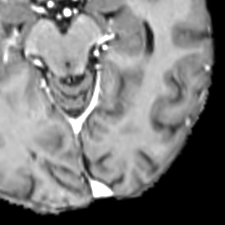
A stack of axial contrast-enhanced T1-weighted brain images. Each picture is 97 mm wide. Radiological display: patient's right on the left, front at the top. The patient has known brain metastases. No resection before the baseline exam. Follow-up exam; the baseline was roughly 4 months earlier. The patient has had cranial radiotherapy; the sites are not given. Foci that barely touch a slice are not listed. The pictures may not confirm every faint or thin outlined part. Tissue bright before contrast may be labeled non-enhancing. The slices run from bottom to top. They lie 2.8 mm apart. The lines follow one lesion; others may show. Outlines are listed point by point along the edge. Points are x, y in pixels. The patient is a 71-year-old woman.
Slice 1: the lesion has no outline here.
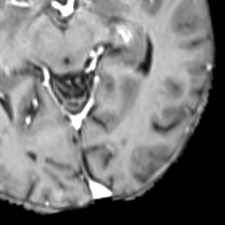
Slice 2: 11 mm long and up to 2 mm thick, outline 166,163 169,163 169,167 166,170 163,171 155,179 150,179 152,174 154,174.
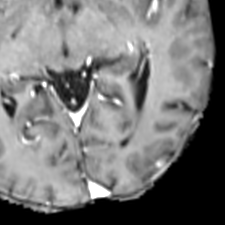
Slice 3: 12 mm from end to end in two parts, with a non-enhancing core, parts at outline 159,158 164,158 170,163 171,171 168,174 161,175 151,182 150,178 158,170 158,169 155,168 155,161 and outline 152,165 154,169 149,169.
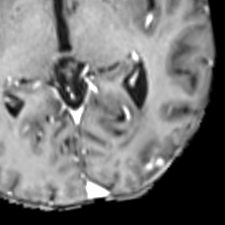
Slice 4: 22 mm from end to end in two parts, with a non-enhancing core, parts at outline 151,157 162,157 167,163 169,160 173,161 169,171 160,175 155,182 146,185 145,181 158,171 156,168 148,173 142,172 142,168 150,161 and outline 179,147 182,147 181,153 178,156 174,156 174,152 177,150.
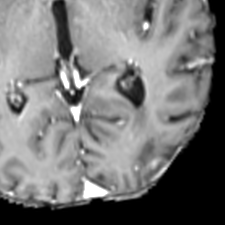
Slice 5: 20 mm from end to end in three parts, parts at outline 152,157 160,160 155,172 146,169 and outline 170,161 171,166 168,166 166,168 166,171 152,182 151,178 157,174 and outline 180,147 182,147 179,151 179,153 175,155 176,150 178,150.
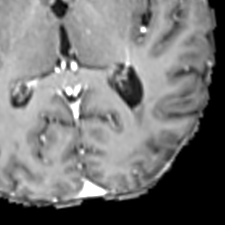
Slice 6: 9 × 3 mm, outline 167,163 171,163 170,168 163,174 163,176 162,177 157,179 155,176 163,169 163,167 165,166.
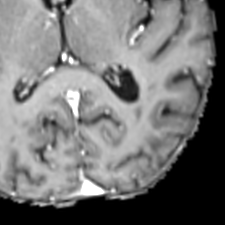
Slice 7: 8 × 4 mm, faint, outline 165,163 170,163 169,171 165,171 157,177 157,172 161,170.
The images show a plaque-like enhancing deposit over the left parieto-occipital region. It extends over 22 mm in the axial plane and 16 mm in height; volume 0.59 mL. About 14% of the lesion does not enhance.